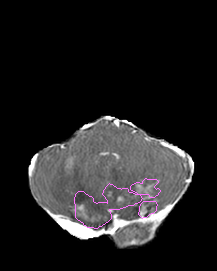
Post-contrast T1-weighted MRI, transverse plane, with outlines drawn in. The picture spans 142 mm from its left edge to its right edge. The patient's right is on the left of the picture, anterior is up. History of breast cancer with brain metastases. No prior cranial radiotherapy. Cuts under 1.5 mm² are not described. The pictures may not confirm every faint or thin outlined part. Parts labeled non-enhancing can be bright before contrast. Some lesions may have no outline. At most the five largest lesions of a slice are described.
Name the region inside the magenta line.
Postoperative cavity in the medial cerebellum, mostly on the right, 45 × 26 mm.